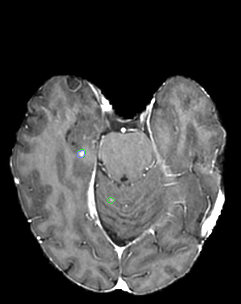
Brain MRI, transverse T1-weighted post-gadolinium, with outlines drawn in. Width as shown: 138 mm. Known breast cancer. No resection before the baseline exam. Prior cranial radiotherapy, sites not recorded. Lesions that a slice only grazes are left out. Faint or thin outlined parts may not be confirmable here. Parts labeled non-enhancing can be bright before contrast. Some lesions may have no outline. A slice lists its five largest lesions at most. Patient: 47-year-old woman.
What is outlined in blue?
The part labeled non-enhancing, 5 mm.
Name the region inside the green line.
A lesion, 5 × 5 mm, lies in the right temporal lobe. It has a part labeled non-enhancing. There is an enhancing lesion in the right medial cerebellum, measuring 4 mm.